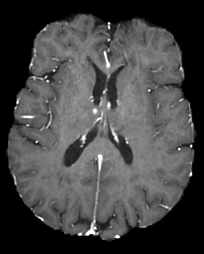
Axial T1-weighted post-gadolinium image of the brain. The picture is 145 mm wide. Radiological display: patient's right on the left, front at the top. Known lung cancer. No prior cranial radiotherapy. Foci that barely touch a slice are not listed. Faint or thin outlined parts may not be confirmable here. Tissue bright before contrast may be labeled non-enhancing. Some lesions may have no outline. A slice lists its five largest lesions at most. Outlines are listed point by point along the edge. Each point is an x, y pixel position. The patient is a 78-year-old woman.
Findings: Near the midline there is an enhancing metastasis, 6 × 5 mm. Location in the picture: outline (93, 106) (98, 108) (97, 116) (92, 113).
Impression: Enhancing metastasis near the midline.